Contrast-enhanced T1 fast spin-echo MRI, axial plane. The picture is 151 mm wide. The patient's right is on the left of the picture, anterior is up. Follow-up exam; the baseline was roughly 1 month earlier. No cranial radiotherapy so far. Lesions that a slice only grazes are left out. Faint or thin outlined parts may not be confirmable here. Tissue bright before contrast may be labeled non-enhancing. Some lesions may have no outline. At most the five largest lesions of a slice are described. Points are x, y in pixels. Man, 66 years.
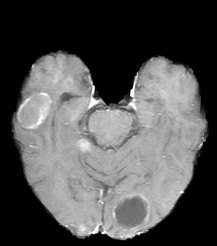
In the right temporal lobe there is a largely non-enhancing metastasis, 30 × 21 mm. It enhances as a rim around a non-enhancing center. Position: (32, 110). There is a largely non-enhancing lesion in the left cerebral hemisphere, measuring 28 × 26 mm. In the picture: (131, 211).